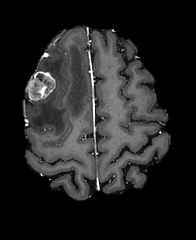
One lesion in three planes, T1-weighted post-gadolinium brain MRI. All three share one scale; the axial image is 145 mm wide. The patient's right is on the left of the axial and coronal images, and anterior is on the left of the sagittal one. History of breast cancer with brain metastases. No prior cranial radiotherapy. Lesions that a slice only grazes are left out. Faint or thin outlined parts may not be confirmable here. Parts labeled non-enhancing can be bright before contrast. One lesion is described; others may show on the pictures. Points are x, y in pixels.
Axial: 25 × 20 mm, (42, 84).
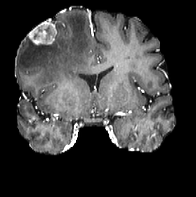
Coronal: 22 × 19 mm, (43, 34).
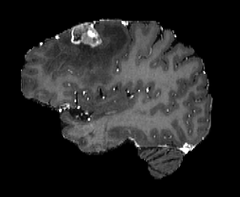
Sagittal: 24 × 20 mm, (85, 33).
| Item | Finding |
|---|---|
| Lesion | metastasis in the right frontal lobe |
| Size | 25 × 20 mm axial, 20 mm high, 4.2 mL |